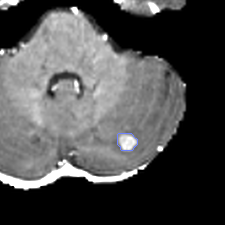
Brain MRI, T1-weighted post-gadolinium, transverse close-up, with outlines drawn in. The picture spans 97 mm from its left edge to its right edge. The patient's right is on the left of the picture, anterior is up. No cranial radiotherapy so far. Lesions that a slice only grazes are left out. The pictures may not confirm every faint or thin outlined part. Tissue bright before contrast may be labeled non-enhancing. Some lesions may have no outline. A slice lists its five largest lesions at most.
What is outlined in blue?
In the left cerebellar hemisphere there is an enhancing lesion, 9 × 8 mm.